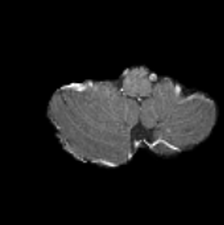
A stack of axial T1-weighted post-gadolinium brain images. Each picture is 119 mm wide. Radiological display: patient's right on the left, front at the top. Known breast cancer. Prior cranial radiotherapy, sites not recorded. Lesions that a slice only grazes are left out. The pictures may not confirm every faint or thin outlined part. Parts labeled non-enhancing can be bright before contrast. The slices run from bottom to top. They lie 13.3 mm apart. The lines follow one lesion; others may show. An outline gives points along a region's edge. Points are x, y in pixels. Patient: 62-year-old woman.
Slice 1: the lesion has no outline here.
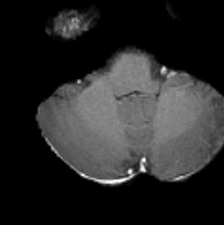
Slice 2: 47 mm from end to end in three parts, parts at outline 47,141 51,141 51,142 55,145 56,149 62,156 69,162 69,165 66,165 59,157 57,157 56,154 53,152 51,149 51,147 and outline 71,168 74,168 74,170 71,170 and outline 80,174 87,175 90,178 127,180 123,181 120,184 115,184 114,185 110,185 109,184 97,184 94,180 92,179 90,179 89,180 85,178 82,178.
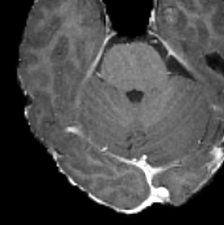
Slice 3: 50 mm from end to end in two parts, parts at outline 60,166 64,168 66,168 66,173 68,174 70,176 70,177 72,179 73,179 77,185 72,185 71,184 71,182 67,178 66,178 66,177 64,175 62,174 62,173 59,170 59,167 and outline 78,185 82,185 86,192 96,194 99,198 111,205 118,207 120,210 134,210 137,206 143,207 144,210 139,211 137,214 123,214 121,211 115,211 111,207 98,205 86,193 78,188.
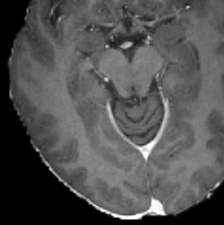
Slice 4: 61 mm from end to end in two parts, parts at outline 42,159 45,159 45,160 47,161 48,165 45,165 and outline 49,166 62,178 64,178 66,182 74,188 75,191 84,194 91,201 96,202 99,206 105,207 107,210 112,210 116,214 128,214 129,215 137,214 141,215 141,218 138,219 114,218 111,214 106,214 103,211 97,210 94,206 89,205 82,197 78,197 76,194 70,192 70,190 58,180 56,176 49,170.
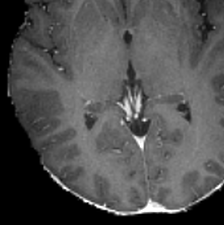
Slice 5: 54 mm long and up to 3 mm thick, outline 44,166 51,168 53,173 72,192 73,191 80,194 83,194 86,198 95,202 96,205 106,205 109,207 112,207 114,210 130,211 132,214 133,214 113,214 110,211 101,210 94,205 89,205 87,202 83,202 80,198 76,197 73,193 67,192 65,189 62,189 51,178 48,172 43,169.
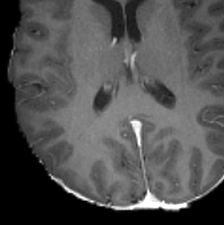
Slice 6: 46 mm from end to end in two parts, parts at outline 45,168 49,168 49,169 51,170 51,172 53,175 57,178 63,180 70,188 74,189 75,191 77,191 80,194 84,194 87,197 92,198 94,201 101,202 104,205 112,206 100,206 97,205 95,202 82,201 80,198 78,198 73,194 67,192 60,184 58,184 54,180 52,180 48,172 46,171 and outline 113,206 121,206 121,210 115,210.
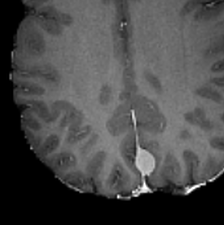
Slice 7: 6 × 3 mm, outline 69,185 73,187 77,187 79,192 75,192 72,189 70,189.
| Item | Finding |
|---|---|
| Lesion | plaque-like enhancing deposit on the right |
| Size | 61 mm in the axial plane and 80 mm in height, 6.1 mL |